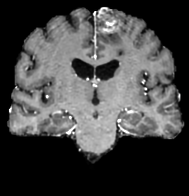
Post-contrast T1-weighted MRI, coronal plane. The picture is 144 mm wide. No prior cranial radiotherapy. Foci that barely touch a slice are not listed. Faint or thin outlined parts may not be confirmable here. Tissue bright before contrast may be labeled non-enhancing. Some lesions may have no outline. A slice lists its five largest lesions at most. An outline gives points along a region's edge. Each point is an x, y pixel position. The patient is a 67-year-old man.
- A sheet-like enhancing lesion, 13 × 11 mm, lies over the left frontal region. In the picture: outline 100,7 108,7 110,9 112,9 113,11 113,14 111,14 108,10 106,13 110,17 107,18 105,21 97,17 99,12 98,10 100,9.